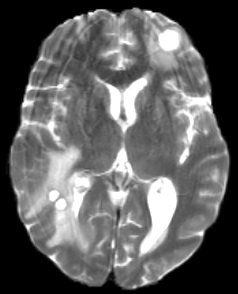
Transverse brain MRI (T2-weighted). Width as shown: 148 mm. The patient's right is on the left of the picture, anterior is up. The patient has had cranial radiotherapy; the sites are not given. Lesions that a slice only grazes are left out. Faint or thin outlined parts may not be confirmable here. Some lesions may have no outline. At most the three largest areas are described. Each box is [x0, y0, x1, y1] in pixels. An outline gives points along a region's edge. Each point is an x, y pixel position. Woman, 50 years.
- Edema of 68 × 50 mm surrounds a 20 × 19 mm lesion in the right temporoparietal region. Extent of the bright signal: outline 73,143 82,152 75,166 80,177 75,186 64,183 53,184 46,192 46,197 58,210 64,211 75,205 75,212 82,223 93,230 90,247 87,250 67,241 51,247 45,244 48,231 39,229 48,221 47,208 34,217 26,218 23,215 28,198 45,175 43,150 63,150.
- Edema of 35 × 29 mm surrounds an 18 × 17 mm lesion in the left frontal lobe. Extent of the bright signal: box [143, 19, 187, 71].
- Edema of 9 × 6 mm is seen at this level, with no outlined lesion in it. Extent of the bright signal: box [194, 110, 206, 121].